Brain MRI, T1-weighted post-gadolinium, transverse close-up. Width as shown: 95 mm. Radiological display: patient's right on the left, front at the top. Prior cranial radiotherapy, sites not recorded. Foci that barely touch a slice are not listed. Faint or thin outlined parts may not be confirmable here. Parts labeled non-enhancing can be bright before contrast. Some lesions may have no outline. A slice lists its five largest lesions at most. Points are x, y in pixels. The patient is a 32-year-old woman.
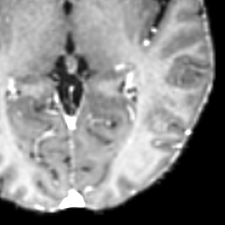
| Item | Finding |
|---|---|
| Lesion 1 | faint lesion in the left cerebral hemisphere, 9 × 7 mm; (159, 124) |